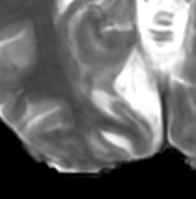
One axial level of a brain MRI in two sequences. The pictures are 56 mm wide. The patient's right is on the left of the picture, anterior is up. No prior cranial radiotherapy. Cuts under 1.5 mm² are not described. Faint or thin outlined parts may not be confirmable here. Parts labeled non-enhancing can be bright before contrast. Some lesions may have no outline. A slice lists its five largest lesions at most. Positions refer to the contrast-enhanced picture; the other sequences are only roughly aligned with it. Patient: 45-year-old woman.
T2-weighted image.
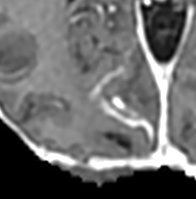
Contrast-enhanced T1-weighted image.
- Postoperative cavity in the right parieto-occipital region, 30 × 17 mm. T2/FLAIR-bright signal of 21 × 20 mm, edema or treatment change, borders it.
- Enhancement along the surgical cavity, 31 × 16 mm in two parts, lies in the right parieto-occipital region. The same patch of bright signal touches it.